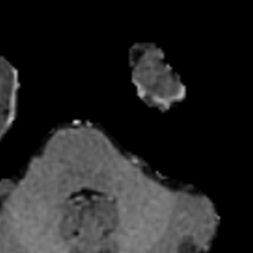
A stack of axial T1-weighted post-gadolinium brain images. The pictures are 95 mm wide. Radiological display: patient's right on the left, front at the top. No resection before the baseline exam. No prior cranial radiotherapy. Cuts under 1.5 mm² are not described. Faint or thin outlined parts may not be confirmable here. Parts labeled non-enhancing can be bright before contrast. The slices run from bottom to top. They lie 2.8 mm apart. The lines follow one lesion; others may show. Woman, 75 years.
Slice 1: the lesion has no outline here.
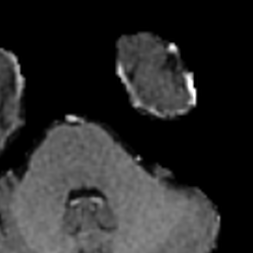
Slice 2: 12 mm long and up to 4 mm thick.
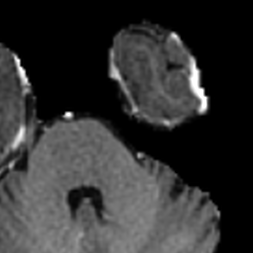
Slice 3: 20 mm long and up to 4 mm thick.
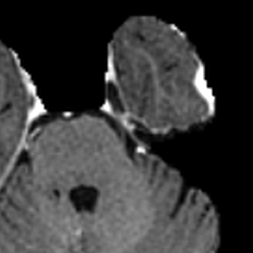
Slice 4: 23 mm long and up to 6 mm thick.
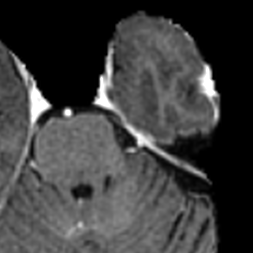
Slice 5: 22 mm long and up to 6 mm thick.
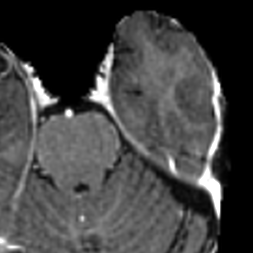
Slice 6: 10 mm long and up to 4 mm thick.
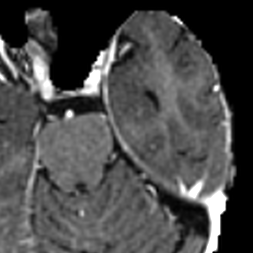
Slice 7: the lesion has no outline here.
The images show a sheet-like enhancing lesion over the left temporal region. It extends over 23 mm in the axial plane and 14 mm in height; volume 0.79 mL.